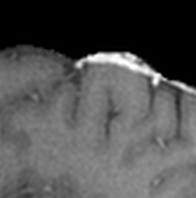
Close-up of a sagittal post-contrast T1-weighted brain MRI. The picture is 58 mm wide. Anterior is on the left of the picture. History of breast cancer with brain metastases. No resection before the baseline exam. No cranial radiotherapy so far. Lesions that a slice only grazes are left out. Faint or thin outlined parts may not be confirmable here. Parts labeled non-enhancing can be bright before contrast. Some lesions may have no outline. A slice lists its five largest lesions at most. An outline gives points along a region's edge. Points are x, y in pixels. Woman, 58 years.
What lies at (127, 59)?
There is a sheet-like enhancing lesion over the left frontoparietal region, measuring 22 mm long and up to 4 mm thick.
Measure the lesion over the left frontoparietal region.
About 22 mm long and up to 4 mm thick.
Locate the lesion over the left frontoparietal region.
Outline (97, 52) (130, 52) (141, 60) (139, 63) (151, 64) (161, 77) (153, 78) (108, 61) (87, 61) (89, 55).